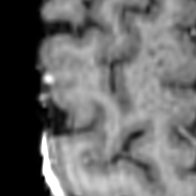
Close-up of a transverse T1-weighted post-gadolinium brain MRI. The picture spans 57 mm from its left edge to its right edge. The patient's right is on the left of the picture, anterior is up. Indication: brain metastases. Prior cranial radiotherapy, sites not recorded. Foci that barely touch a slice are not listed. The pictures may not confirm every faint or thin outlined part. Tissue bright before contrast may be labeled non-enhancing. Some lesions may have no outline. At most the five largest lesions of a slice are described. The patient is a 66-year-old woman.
In the right frontal region there is a metastasis, 4 mm.